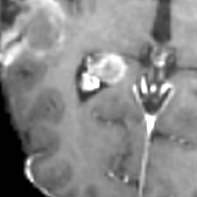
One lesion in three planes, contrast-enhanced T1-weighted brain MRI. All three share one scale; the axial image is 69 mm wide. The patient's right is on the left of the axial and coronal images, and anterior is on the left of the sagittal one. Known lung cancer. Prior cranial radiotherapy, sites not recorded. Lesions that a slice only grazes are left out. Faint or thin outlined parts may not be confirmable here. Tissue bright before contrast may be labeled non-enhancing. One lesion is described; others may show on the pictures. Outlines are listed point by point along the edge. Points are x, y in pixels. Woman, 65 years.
Axial: 14 × 12 mm, outline 104,53 120,54 128,65 128,73 119,84 97,82 88,76 90,64 98,61.
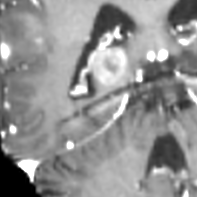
Coronal: 15 × 14 mm, outline 113,45 120,46 128,55 128,71 115,84 105,86 94,78 88,60 100,46.
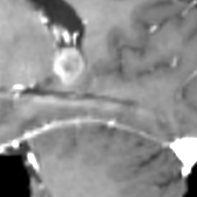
Sagittal: 14 × 11 mm, outline 66,45 78,49 84,59 82,75 73,84 63,84 53,73 53,56.
There is an enhancing metastasis in the right cerebral hemisphere. It measures 14 × 12 mm in the axial plane and 14 mm in total height, with a volume of 1.0 mL. The non-enhancing core makes up 6% of its volume.